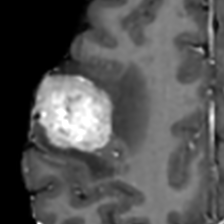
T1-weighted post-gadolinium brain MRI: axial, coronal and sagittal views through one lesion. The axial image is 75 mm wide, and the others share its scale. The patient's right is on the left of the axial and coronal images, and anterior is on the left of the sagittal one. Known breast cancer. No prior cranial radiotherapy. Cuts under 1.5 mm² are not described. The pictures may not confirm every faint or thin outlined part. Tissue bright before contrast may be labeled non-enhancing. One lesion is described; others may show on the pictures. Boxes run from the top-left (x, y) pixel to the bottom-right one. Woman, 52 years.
Axial: 31 × 26 mm, box (35, 74) to (114, 152).
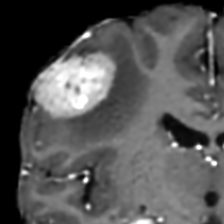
Coronal: 30 × 21 mm, box (35, 51) to (117, 121).
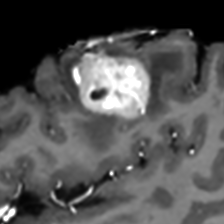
Sagittal: 29 × 25 mm, box (72, 51) to (152, 121).
The images show a metastasis in the right frontoparietal region. It measures 31 × 26 mm in the axial plane and 24 mm in total height, with a volume of 9.0 mL.